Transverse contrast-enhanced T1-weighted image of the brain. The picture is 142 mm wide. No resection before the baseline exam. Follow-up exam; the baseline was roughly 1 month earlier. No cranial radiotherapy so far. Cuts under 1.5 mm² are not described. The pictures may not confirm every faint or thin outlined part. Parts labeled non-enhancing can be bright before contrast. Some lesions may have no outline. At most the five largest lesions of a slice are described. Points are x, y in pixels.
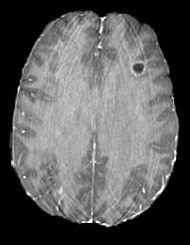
A poorly enhancing lesion, 13 × 12 mm, lies in the left frontal lobe. Position: (137, 68).